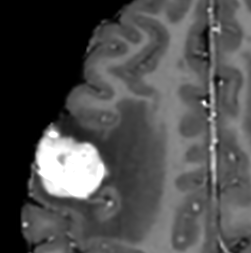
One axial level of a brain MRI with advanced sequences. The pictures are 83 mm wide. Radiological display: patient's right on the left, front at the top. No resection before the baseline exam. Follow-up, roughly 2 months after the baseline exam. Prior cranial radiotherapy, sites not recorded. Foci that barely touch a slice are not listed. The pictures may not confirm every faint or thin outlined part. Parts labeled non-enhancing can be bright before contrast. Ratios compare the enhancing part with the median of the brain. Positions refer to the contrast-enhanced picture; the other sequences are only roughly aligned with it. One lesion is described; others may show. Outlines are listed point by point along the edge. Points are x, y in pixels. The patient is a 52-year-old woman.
Post-contrast T1-weighted image.
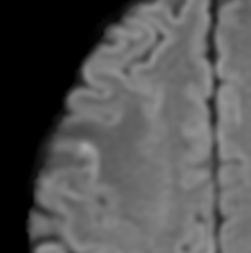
Diffusion-weighted image.
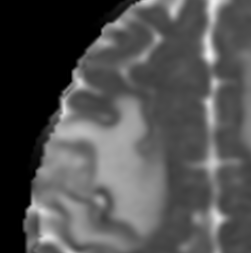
ADC map.
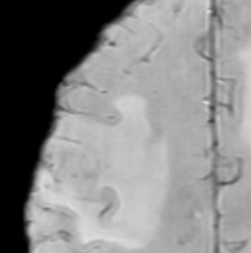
Susceptibility-weighted image.
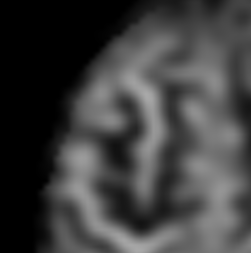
Arterial spin labeling perfusion image.
- An enhancing metastasis, 27 × 22 mm, lies in the right frontoparietal region. A small part of it does not enhance. Position: outline 47,126 100,150 107,177 90,199 57,200 43,190 34,154.
- The ADC of the enhancing part is about 1.6 times that of brain.
- The ASL signal of the enhancing part is about 1.2 times that of brain.